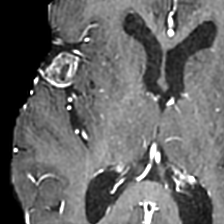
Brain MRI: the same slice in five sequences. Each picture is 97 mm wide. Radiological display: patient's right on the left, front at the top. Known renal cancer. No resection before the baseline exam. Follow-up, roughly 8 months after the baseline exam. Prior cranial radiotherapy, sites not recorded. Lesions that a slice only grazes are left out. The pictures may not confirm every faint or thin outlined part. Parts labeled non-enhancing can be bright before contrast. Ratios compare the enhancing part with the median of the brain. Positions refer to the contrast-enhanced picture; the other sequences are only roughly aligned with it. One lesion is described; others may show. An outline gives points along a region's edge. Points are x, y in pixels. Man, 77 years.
T1-weighted post-gadolinium image.
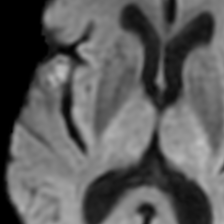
Diffusion-weighted image.
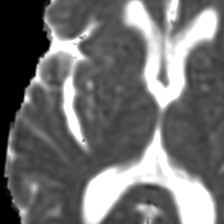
ADC map.
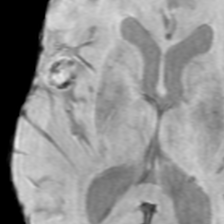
Susceptibility-weighted image.
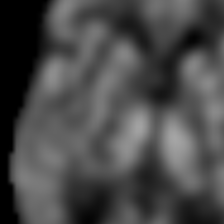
ASL perfusion image.
There is an enhancing metastasis in the right frontotemporal region, measuring 17 × 14 mm. Its center does not enhance. In the picture: outline 61,51 78,56 76,74 66,89 57,89 45,77 48,65. The ADC of the enhancing part is about 1.3 times that of brain. There is no marked susceptibility signal loss in it. The ASL signal of the enhancing part is about 1.5 times that of brain.